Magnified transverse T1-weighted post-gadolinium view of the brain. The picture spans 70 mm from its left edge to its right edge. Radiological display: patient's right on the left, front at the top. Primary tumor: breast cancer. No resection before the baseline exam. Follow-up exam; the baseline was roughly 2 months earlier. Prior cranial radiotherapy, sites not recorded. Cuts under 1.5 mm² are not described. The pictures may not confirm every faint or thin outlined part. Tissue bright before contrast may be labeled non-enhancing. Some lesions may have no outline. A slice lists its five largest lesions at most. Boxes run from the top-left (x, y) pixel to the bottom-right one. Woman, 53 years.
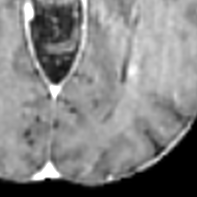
- A metastasis, 5 mm, lies in the left cerebral hemisphere. Position: box (129, 64) to (137, 76).